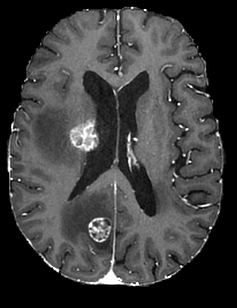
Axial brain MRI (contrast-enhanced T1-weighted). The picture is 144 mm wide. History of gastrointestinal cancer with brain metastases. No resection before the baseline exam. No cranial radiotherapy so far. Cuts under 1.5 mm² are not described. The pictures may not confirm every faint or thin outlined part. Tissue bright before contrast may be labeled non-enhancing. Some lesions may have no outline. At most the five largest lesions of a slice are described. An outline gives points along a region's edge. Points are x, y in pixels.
- Two lesions are outlined on this slice.
- An enhancing mass in the right cerebral hemisphere measures 22 × 20 mm. Location in the picture: outline 89,118 93,118 96,122 100,141 96,149 91,152 82,152 71,146 68,140 68,131 77,123 84,122.
- There is a metastatic lesion in the right parietal lobe, measuring 17 × 15 mm. It is partly non-enhancing. In the picture: outline 93,218 112,220 112,232 104,243 97,243 90,238 89,222.